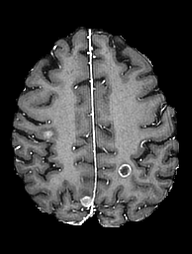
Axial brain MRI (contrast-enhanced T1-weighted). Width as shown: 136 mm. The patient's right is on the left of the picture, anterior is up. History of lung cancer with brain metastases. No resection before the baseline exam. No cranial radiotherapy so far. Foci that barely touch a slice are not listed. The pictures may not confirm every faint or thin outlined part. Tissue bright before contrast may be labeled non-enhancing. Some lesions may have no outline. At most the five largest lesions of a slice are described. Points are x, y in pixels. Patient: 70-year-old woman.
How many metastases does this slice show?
Three: 4 mm in the right frontoparietal region, 8 × 8 mm in the right parieto-occipital region and 11 × 10 mm in the left parietal lobe.
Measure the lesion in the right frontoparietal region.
About 4 mm.